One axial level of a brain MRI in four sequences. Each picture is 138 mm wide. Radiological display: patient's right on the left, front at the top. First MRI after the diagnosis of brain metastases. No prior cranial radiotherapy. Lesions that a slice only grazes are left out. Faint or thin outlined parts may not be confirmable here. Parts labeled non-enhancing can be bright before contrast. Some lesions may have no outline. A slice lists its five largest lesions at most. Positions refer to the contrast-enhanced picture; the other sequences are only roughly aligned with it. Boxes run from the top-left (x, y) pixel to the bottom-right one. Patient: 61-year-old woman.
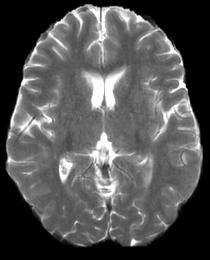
T2-weighted image.
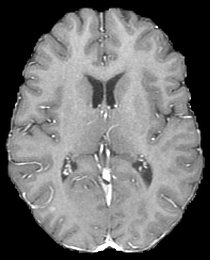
Post-contrast T1-weighted image.
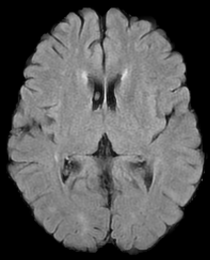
T2 FLAIR image.
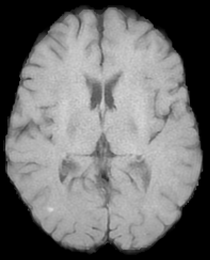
Pre-contrast T1-weighted image.
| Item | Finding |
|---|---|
| Lesion 1 | metastasis in the right occipital lobe, 5 × 4 mm, with a part labeled non-enhancing; box (47, 207) to (55, 212) |